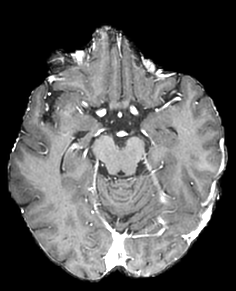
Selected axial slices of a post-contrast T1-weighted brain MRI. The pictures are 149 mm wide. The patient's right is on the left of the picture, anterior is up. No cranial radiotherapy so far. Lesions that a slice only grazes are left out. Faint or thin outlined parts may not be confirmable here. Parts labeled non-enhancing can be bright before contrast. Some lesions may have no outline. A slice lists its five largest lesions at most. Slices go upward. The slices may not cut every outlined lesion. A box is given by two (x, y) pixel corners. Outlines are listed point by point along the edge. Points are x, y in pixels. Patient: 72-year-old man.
Slice 1: Enhancing lesion in the left occipital lobe, 4 mm, box (145, 272)-(150, 277).
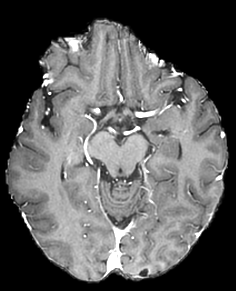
Slice 2: Faint lesion in the left occipital lobe, 8 × 5 mm, outline (144, 266) (147, 266) (150, 268) (150, 271) (151, 272) (151, 274) (150, 275) (148, 274) (148, 272) (149, 272) (145, 269) (142, 272) (138, 272) (139, 268) (143, 268) (144, 267).
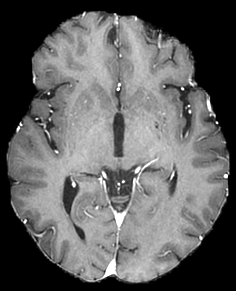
Slice 3: No metastasis is outlined at this level.
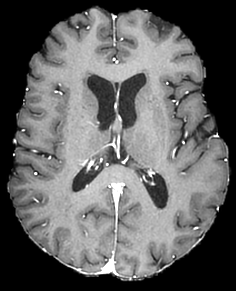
Slice 4: No lesion marked on this slice.
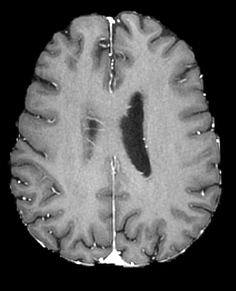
Slice 5: No metastasis is outlined at this level.
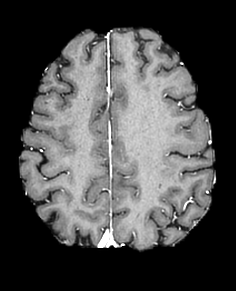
Slice 6: No metastasis recorded here.
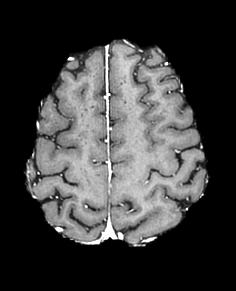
Slice 7: Enhancing lesion in the paramedian frontoparietal region, 11 × 2 mm, box (109, 162)-(111, 179).
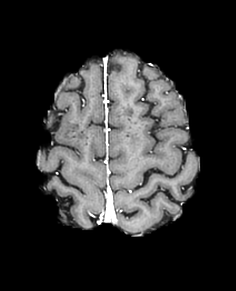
Slice 8: No lesion marked on this slice.
- The exam shows three outlined metastases, 0.17 mL in all.
- The largest by volume lies in the left occipital lobe and measures 8 × 5 mm.